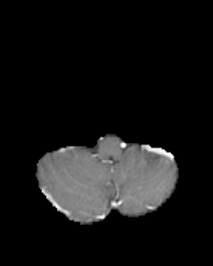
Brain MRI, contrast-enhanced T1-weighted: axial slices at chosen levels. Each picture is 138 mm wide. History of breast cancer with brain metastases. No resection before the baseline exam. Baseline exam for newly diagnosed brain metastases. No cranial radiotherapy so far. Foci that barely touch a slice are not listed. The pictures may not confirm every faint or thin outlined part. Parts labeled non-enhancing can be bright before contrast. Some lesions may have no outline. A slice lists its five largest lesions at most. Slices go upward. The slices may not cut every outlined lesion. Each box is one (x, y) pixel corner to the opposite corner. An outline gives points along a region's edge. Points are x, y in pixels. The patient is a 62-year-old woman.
Slice 1: Sheet-like enhancing lesion over the right cerebral hemisphere, 35 mm from end to end in two parts, parts at outline 41,188 45,191 45,193 46,194 51,194 51,196 53,197 55,200 56,200 56,202 60,207 67,209 68,212 67,213 67,215 64,215 62,212 57,211 57,209 55,207 53,207 53,205 51,204 48,199 46,198 45,195 43,194 43,191 41,190 and box (70, 218) to (82, 223).
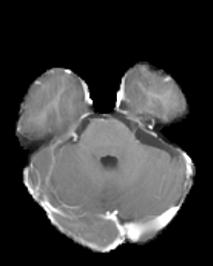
Slice 2: Plaque-like enhancing deposit over the right cerebral hemisphere, 124 mm from end to end in five parts, largest parts at box (17, 133) to (22, 142) and box (24, 166) to (32, 195) and outline 32,196 39,198 46,204 59,225 64,229 71,230 79,239 85,239 95,246 107,246 114,240 122,240 123,243 110,252 96,252 88,247 83,247 70,237 61,233 57,227 51,223 45,210 40,207.
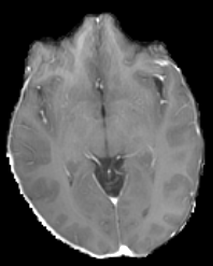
Slice 3: Plaque-like enhancing deposit over the right cerebral hemisphere, 135 mm from end to end in two parts, parts at (39, 217) and box (26, 67) to (29, 69); faint lesion at the surface of the right frontal lobe, 2 mm, box (29, 48) to (31, 50).
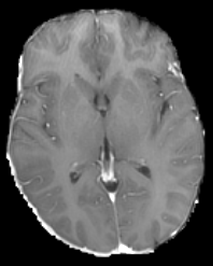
Slice 4: Thin, surface-based enhancing metastasis over the right cerebral hemisphere, 155 mm from end to end in five parts, largest parts at outline 15,111 15,116 18,118 18,121 14,122 13,131 10,137 10,158 15,166 15,177 21,187 21,191 15,186 14,177 11,175 10,163 6,158 7,134 10,132 10,117 and outline 21,53 24,53 24,57 22,58 21,90 18,93 18,103 15,103 15,97 17,96 18,58 20,57 and outline 24,196 28,197 36,207 39,217 62,239 65,239 70,243 78,244 80,247 86,248 88,250 104,252 105,256 97,257 95,255 88,254 87,252 69,248 67,244 63,243 60,240 57,240 55,236 51,236 40,225 36,216 32,212 32,209 28,207 28,203 25,201; plaque-like enhancing deposit over the left frontal region, 5 × 2 mm, box (180, 74) to (182, 82).
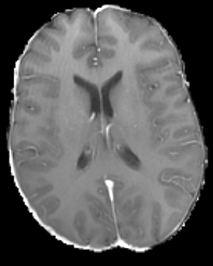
Slice 5: Plaque-like enhancing deposit over the right cerebral hemisphere, 149 mm long and up to 4 mm thick, (18, 63); lesion in the right frontal lobe, 2 mm, box (43, 24) to (46, 26); lesion at the surface of the right frontal lobe, 4 mm, box (51, 15) to (56, 20); plaque-like enhancing deposit over the left frontal region, 64 mm from end to end in three parts, parts at outline 125,8 127,10 131,10 133,13 143,14 146,17 151,17 154,18 155,20 157,20 161,24 162,27 166,29 166,31 168,32 168,34 171,36 172,41 179,52 175,51 172,48 172,46 170,43 166,42 164,36 149,21 146,20 145,18 138,18 134,15 126,13 and box (180, 69) to (183, 77) and box (185, 80) to (186, 86).
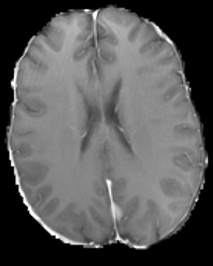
Slice 6: Thin, surface-based enhancing metastasis over the right cerebral hemisphere, 144 mm from end to end in two parts, parts at (9, 129) and outline 33,36 37,36 37,38 32,42 32,43 34,46 31,46 29,48 29,50 28,50 26,52 26,56 22,57 24,55 24,53 25,52 25,48 26,46 28,45 28,42 29,40 30,40; sheet-like enhancing lesion over the left frontal region, 58 mm from end to end in two parts, parts at outline 144,18 146,18 148,21 152,21 156,26 158,26 161,31 163,32 164,34 166,36 167,36 173,43 175,44 176,46 176,50 173,50 172,49 172,47 170,45 169,45 169,43 168,42 166,42 165,40 162,39 161,37 159,36 154,31 154,30 143,20 and outline 180,71 182,71 183,73 185,74 185,82 186,83 186,85 188,86 189,88 189,95 188,97 186,97 186,89 185,88 185,84 183,83 182,77 180,75.
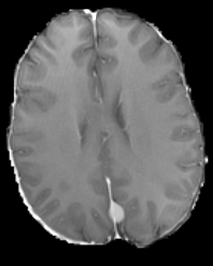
Slice 7: Sheet-like enhancing lesion over the right cerebral hemisphere, 141 mm long and up to 4 mm thick, (9, 129); faint lesion at the surface of the right frontal lobe, 2 mm, box (47, 22) to (50, 25); poorly enhancing lesion at the surface of the right frontal lobe, 3 mm, box (51, 18) to (56, 21); thin, surface-based enhancing metastasis over the left frontal region, 54 mm from end to end in two parts, parts at (162, 37) and outline 180,72 183,72 186,85 189,88 188,97 186,97 186,89 185,86 183,85 183,80 180,77.
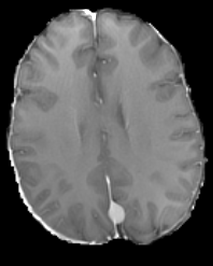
Slice 8: Thin, surface-based enhancing metastasis over the right cerebral hemisphere, 141 mm from end to end in four parts, largest parts at outline 11,111 14,111 14,126 13,127 13,131 12,132 13,133 13,135 9,139 7,137 10,135 9,134 9,133 8,131 10,129 10,124 11,123 and outline 8,140 13,150 14,163 21,177 22,189 34,212 51,228 70,239 96,241 96,244 72,243 70,240 58,239 55,234 46,229 32,213 29,212 24,204 24,200 20,197 18,192 18,184 15,182 14,167 11,165 10,153 7,150 and outline 36,36 39,36 39,38 36,40 35,46 33,46 28,51 28,54 26,55 26,57 24,60 22,61 21,66 19,68 21,70 21,73 18,76 18,85 17,89 15,89 14,88 14,74 15,73 15,69 17,68 18,61 21,58 24,57 25,52 28,49 28,46 31,44 32,40; poorly enhancing lesion in the right frontal lobe, 3 mm, box (65, 13) to (69, 17); plaque-like enhancing deposit over the left frontal region, 54 mm from end to end in two parts, parts at outline 148,24 153,25 154,27 156,29 157,29 158,33 163,36 166,41 168,42 170,45 172,45 175,47 175,48 179,53 179,55 180,56 180,61 177,61 175,59 174,55 171,53 168,48 166,46 165,46 165,45 163,43 161,43 161,42 157,39 157,37 155,35 154,35 154,34 147,27 and outline 183,72 183,77 185,79 186,85 188,86 189,88 189,95 188,97 186,97 186,89 185,88 185,86 183,85 183,81 181,79 180,79 180,74 181,74.
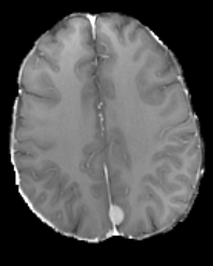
Slice 9: Thin, surface-based enhancing metastasis over the right cerebral hemisphere, 141 mm from end to end in two parts, parts at outline 19,89 23,92 18,98 17,114 15,115 14,156 17,158 18,177 21,180 21,186 25,195 37,210 52,223 56,223 62,229 78,234 86,239 100,239 99,241 78,240 76,237 67,236 57,231 32,212 18,192 18,186 15,185 14,166 11,161 11,131 13,130 14,103 17,99 and outline 46,31 49,31 50,34 46,37 46,39 45,40 41,40 40,41 39,49 37,50 34,53 31,58 29,59 29,64 28,64 26,66 26,68 24,70 24,74 22,75 22,78 21,79 21,87 18,88 18,71 20,70 21,64 24,61 25,58 28,56 28,54 35,46 35,43 36,41 42,35 43,35; lesion in the right frontal lobe, 2 mm, box (68, 18) to (71, 21); thin, surface-based enhancing metastasis over the left frontal region, 62 mm long and up to 5 mm thick, outline 134,18 145,26 150,28 150,30 153,31 154,34 158,36 158,38 172,52 179,64 180,70 182,71 182,81 183,85 186,85 186,87 188,88 188,97 185,96 182,86 179,83 180,81 175,78 174,66 172,64 171,58 157,45 157,43 145,29 140,28 138,25 136,25 133,21.
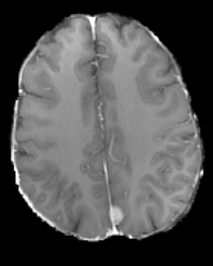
Slice 10: Plaque-like enhancing deposit over the right cerebral hemisphere, 141 mm from end to end in four parts, largest parts at (21, 94) and outline 54,28 56,28 54,30 53,34 50,35 48,39 42,41 42,45 40,46 40,49 31,58 31,63 28,66 28,68 24,70 24,78 22,80 21,87 18,88 18,75 20,73 21,66 25,62 25,60 29,56 29,54 35,49 35,47 39,41 39,39 42,36 46,35 50,31 52,31 and box (80, 237) to (100, 240); sheet-like enhancing lesion over the left frontal region, 61 mm long and up to 4 mm thick, outline 133,20 139,24 144,25 150,29 158,38 158,40 169,50 172,57 174,58 176,63 178,65 183,85 184,86 186,85 186,90 189,93 188,97 185,98 183,96 183,93 181,90 182,87 178,82 180,81 174,77 174,66 171,63 171,58 155,43 155,41 152,37 148,36 139,26 137,26 134,24.
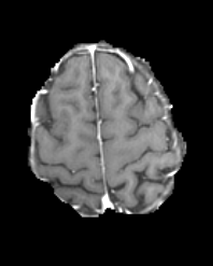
Slice 11: Sheet-like enhancing lesion over the right cerebral hemisphere, 94 mm from end to end in two parts, parts at outline 42,89 46,89 49,93 48,96 41,96 36,105 36,114 37,117 42,121 42,125 38,125 35,131 35,167 39,169 41,175 49,178 49,182 43,182 42,180 37,179 34,173 31,171 31,166 29,165 29,148 31,146 32,99 34,98 36,93 38,91 41,91 and outline 79,43 85,43 85,49 82,51 72,51 71,51 72,52 72,57 70,57 67,59 67,63 61,65 60,68 58,69 54,69 53,70 53,74 51,74 50,70 61,60 60,58 66,54 70,49 72,50 74,49 75,46; plaque-like enhancing deposit over the left frontal region, 18 × 9 mm, box (154, 92) to (172, 117).
{"metastases on these slices": 9, "largest by volume": "155 × 46 mm over the right cerebral hemisphere"}